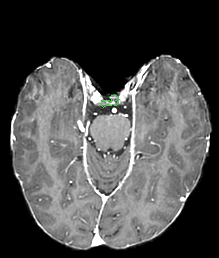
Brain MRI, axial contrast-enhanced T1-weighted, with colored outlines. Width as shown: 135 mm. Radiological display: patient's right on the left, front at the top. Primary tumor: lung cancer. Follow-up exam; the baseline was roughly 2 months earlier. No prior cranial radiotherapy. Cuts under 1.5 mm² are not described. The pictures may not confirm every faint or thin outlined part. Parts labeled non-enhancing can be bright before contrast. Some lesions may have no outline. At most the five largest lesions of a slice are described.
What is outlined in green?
There is a thin, surface-based enhancing metastasis over the posterior fossa, near the midline, measuring 11 mm long and up to 4 mm thick.